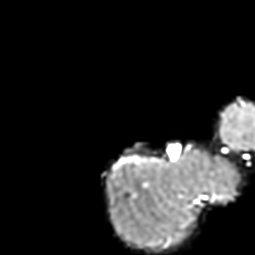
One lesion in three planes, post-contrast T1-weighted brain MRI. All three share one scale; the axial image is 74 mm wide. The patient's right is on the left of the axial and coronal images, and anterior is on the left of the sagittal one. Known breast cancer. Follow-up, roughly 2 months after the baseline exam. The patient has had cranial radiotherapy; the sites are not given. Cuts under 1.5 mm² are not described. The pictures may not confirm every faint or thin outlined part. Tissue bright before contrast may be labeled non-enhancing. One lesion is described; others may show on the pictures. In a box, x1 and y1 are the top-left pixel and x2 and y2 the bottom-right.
Axial: 2 mm, box x1=143 y1=181 x2=149 y2=187.
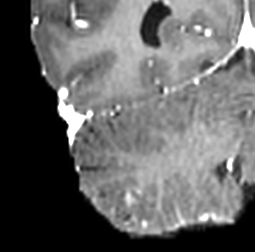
Coronal: 3 mm, box x1=142 y1=220 x2=147 y2=229.
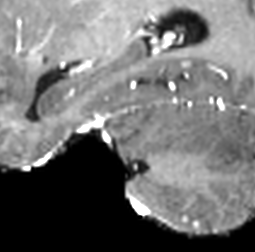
Sagittal: 6 × 3 mm in two parts, parts at box x1=181 y1=216 x2=187 y2=222 and box x1=193 y1=220 x2=198 y2=228.
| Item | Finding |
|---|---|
| Lesion | metastatic lesion in the right cerebellar hemisphere |
| Size | 6 × 2 mm axial, 4 mm high, 0.02 mL |